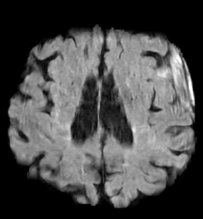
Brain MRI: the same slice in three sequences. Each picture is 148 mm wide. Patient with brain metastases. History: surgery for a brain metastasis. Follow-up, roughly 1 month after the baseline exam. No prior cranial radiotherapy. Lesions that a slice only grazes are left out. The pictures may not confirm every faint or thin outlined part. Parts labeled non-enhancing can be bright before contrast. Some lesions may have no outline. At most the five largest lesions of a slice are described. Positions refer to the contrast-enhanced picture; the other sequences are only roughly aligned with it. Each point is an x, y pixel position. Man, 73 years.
T2 FLAIR image.
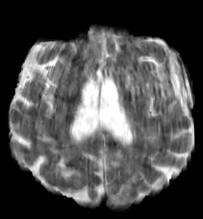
T2-weighted image.
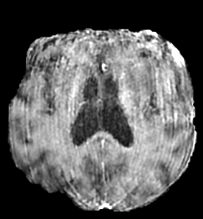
T1-weighted post-gadolinium image.
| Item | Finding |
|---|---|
| Lesion 1 | enhancing tissue at the cavity margin in the left fronto-insular region, 12 × 7 mm, faint, edema 9 × 5 mm beside it; (164, 81) |